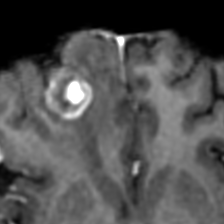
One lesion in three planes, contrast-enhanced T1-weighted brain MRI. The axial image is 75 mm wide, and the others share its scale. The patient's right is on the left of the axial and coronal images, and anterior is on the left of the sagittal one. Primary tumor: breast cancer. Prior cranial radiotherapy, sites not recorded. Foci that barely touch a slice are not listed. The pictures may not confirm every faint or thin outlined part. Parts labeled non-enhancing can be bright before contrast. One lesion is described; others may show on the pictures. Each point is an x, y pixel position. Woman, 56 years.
Axial: 19 × 17 mm, (68, 96).
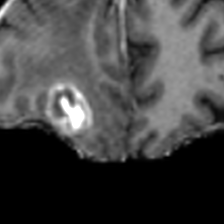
Coronal: 20 × 16 mm, (66, 107).
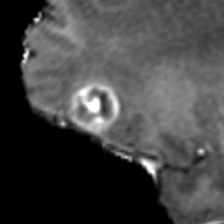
Sagittal: 19 × 18 mm, (94, 107).
- There is an enhancing lesion in the right frontal lobe.
- It measures 19 × 17 mm in the axial plane and 19 mm in total height, with a volume of 2.6 mL.
- The non-enhancing core makes up 16% of its volume.